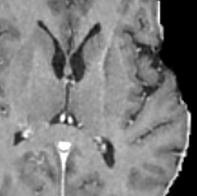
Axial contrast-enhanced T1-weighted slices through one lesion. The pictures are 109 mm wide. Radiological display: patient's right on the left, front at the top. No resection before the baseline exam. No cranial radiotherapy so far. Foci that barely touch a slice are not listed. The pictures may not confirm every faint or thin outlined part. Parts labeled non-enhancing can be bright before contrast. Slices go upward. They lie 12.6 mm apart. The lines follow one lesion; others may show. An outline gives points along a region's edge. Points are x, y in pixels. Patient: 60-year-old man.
Slice 1: the lesion has no outline here.
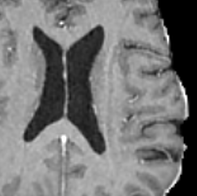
Slice 2: 22 mm long and up to 2 mm thick, outline 178,79 181,79 181,84 185,87 185,93 188,96 189,104 189,116 187,117 185,115 184,94 181,92 180,85 177,83.
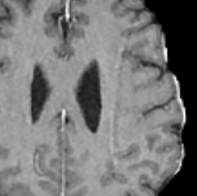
Slice 3: 28 mm long and up to 2 mm thick, outline 172,75 175,75 178,81 177,84 180,86 180,97 185,108 185,124 181,121 182,115 180,105 177,103 176,98 176,85.
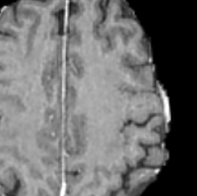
Slice 4: 28 mm long and up to 4 mm thick, outline 156,80 162,86 165,95 167,96 169,101 169,114 171,115 171,120 167,127 168,129 165,128 165,117 162,109 162,94 156,87.
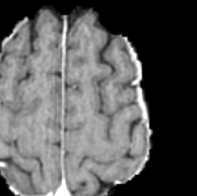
Slice 5: 72 mm long and up to 6 mm thick, outline 122,37 127,37 131,47 137,54 137,60 141,63 142,67 140,83 143,101 146,103 147,120 150,123 151,130 150,154 147,156 146,163 142,165 144,154 143,148 147,144 147,132 143,128 142,110 139,105 134,103 134,93 137,91 137,89 134,87 134,83 137,81 137,71 131,65 130,59 125,52.
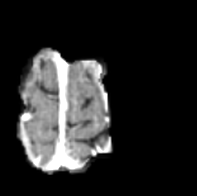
Slice 6: 52 mm from end to end in three parts, parts at outline 84,61 99,62 101,65 101,74 92,75 91,71 86,69 86,66 83,63 and outline 97,77 100,78 104,90 108,93 108,111 105,111 104,106 100,100 92,98 92,94 94,92 100,90 100,89 92,83 92,80 and outline 108,138 112,139 112,150 111,151 108,151 108,148 105,145 105,141 106,141.
{"lesion": "thin, surface-based enhancing metastasis over the left frontoparietal region", "size": "72 mm in the axial plane and 63 mm in height, 6.1 mL"}